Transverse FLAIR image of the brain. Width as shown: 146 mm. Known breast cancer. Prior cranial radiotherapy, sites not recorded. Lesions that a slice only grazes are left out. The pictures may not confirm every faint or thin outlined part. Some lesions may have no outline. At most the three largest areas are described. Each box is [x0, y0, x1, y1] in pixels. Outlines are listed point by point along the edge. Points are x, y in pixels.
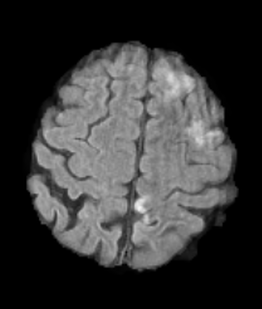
Bright signal of 24 × 16 mm, edema or treatment change, borders a 24 × 13 mm lesion in the left frontal lobe. Extent of the bright signal: outline 158,66 167,67 161,73 162,84 169,88 192,89 192,92 184,93 179,97 171,98 166,101 154,78 154,71. Bright signal of 20 × 14 mm, edema or treatment change, borders a 20 × 8 mm lesion in the left frontal lobe. Extent of the bright signal: outline 194,119 195,124 199,127 203,135 218,138 219,142 207,144 205,147 198,147 194,144 193,140 185,131. Edema of 11 × 8 mm is seen at this level, with no outlined lesion in it. Extent of the bright signal: box [134, 195, 150, 214].